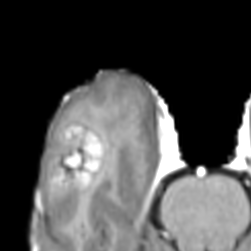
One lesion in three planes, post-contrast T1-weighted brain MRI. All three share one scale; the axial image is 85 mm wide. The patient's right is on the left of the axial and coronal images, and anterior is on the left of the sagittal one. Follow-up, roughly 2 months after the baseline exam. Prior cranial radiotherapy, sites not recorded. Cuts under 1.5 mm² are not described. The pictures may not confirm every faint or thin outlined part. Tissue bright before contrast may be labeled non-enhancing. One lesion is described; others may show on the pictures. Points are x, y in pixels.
Axial: 27 × 20 mm, (74, 163).
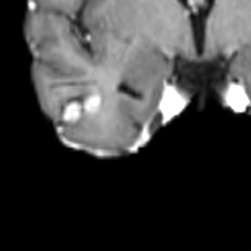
Coronal: 20 × 19 mm, (73, 103).
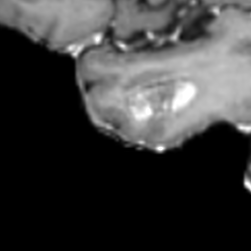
Sagittal: 28 × 20 mm, (167, 100).
- There is a lesion in the right temporal lobe.
- It measures 27 × 20 mm in the axial plane and 20 mm in total height, with a volume of 4.5 mL.
- The part labeled non-enhancing makes up 100% of its volume.